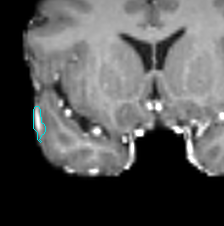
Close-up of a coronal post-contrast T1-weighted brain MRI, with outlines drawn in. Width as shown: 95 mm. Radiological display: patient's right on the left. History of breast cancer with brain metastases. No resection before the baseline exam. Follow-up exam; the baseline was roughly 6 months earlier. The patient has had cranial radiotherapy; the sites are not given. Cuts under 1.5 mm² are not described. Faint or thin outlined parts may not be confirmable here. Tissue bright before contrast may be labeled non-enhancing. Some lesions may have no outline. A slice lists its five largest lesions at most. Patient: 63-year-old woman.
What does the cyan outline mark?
There is a sheet-like enhancing lesion over the right frontotemporal region, measuring 14 mm long and up to 4 mm thick.